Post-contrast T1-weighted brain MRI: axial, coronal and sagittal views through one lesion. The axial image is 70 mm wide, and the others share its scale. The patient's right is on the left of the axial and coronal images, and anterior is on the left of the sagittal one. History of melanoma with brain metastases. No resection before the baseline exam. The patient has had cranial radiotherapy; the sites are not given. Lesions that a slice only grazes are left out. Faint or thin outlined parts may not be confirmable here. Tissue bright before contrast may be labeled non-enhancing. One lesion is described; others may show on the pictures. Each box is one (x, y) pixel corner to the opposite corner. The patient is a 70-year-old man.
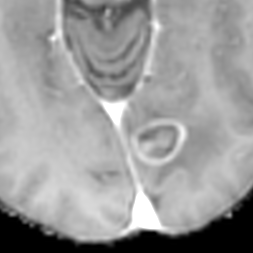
Axial: 16 × 13 mm, box (133, 118) to (186, 166).
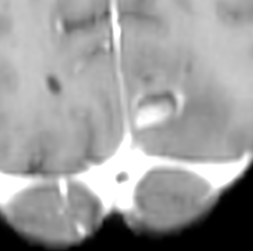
Coronal: 19 × 13 mm, faint, box (128, 85) to (186, 131).
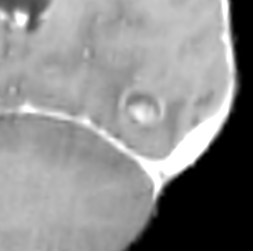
Sagittal: 15 × 13 mm, faint, box (118, 87) to (166, 131).
There is a lesion near the tentorium on the left. It measures 16 × 13 mm in the axial plane and 14 mm in total height, with a volume of 1.3 mL. The non-enhancing core makes up 47% of its volume.